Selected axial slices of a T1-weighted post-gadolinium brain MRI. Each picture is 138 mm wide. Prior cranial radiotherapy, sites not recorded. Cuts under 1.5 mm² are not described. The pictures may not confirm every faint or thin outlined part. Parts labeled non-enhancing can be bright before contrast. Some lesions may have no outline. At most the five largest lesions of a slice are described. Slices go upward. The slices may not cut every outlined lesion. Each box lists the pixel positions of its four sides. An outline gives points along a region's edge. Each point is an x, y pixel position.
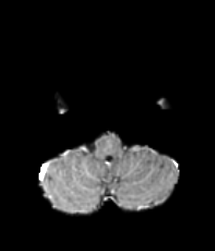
Slice 1: No metastasis is outlined at this level.
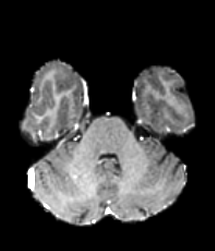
Slice 2: No metastasis recorded here.
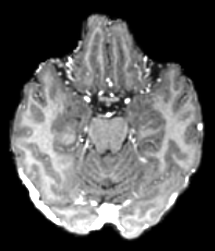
Slice 3: No metastasis recorded here.
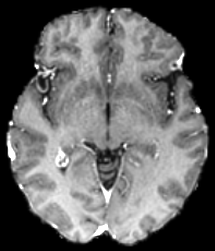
Slice 4: Enhancing metastasis in the right cerebral hemisphere, 11 × 9 mm, box left=57, top=151, right=69, bottom=168.
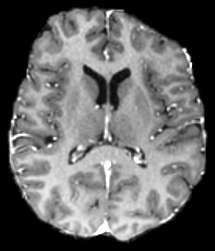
Slice 5: No lesion marked on this slice.
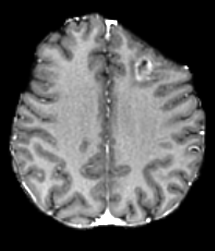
Slice 6: Enhancing tissue at the cavity margin in the left frontal lobe, 16 × 11 mm in two parts, parts at box left=134, top=59, right=145, bottom=81 and box left=148, top=61, right=154, bottom=70; surgical cavity in the left frontal lobe, 19 × 18 mm; box left=137, top=58, right=165, bottom=87.
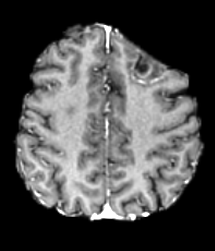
Slice 7: Enhancing tissue at the cavity margin in the left frontal lobe, 5 mm, box left=138, top=80, right=145, bottom=84; surgical cavity in the left frontal lobe, 24 × 22 mm; box left=133, top=50, right=170, bottom=86.
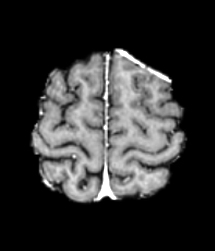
Slice 8: No lesion marked on this slice.
One metastasis of 11 × 9 mm (0.30 mL) lies in the right cerebral hemisphere. Surgical cavity in the left frontal lobe, 24 × 22 mm, with 0.47 mL of enhancing tissue at its margin.